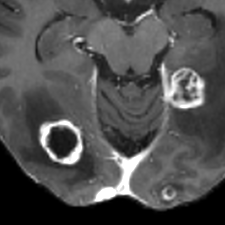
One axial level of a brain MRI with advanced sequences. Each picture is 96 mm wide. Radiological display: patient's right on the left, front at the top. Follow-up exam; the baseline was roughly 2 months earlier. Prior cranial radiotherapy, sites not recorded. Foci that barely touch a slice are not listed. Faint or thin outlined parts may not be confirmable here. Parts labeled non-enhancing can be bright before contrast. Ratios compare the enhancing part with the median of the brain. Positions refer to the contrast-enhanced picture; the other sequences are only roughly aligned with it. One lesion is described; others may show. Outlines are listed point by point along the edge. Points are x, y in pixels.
Contrast-enhanced T1-weighted image.
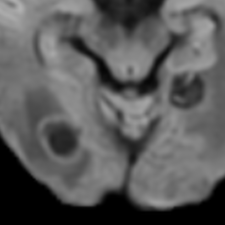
Diffusion-weighted image.
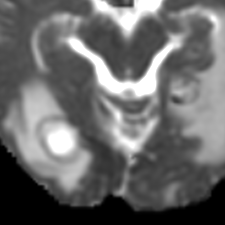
ADC map.
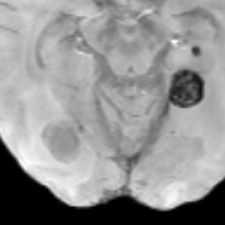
Susceptibility-weighted image.
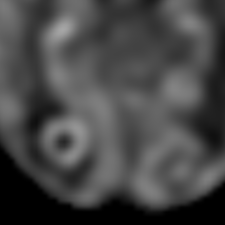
ASL perfusion image.
{"lesion": "ring-enhancing metastasis in the right temporo-occipital region, 23 × 18 mm, rim-enhancing; outline 58,119 69,119 82,132 80,162 70,166 53,162 37,140 42,123", "ADC": "ratio 2.1", "susceptibility": "no marked signal loss", "perfusion": "ratio 1.2"}